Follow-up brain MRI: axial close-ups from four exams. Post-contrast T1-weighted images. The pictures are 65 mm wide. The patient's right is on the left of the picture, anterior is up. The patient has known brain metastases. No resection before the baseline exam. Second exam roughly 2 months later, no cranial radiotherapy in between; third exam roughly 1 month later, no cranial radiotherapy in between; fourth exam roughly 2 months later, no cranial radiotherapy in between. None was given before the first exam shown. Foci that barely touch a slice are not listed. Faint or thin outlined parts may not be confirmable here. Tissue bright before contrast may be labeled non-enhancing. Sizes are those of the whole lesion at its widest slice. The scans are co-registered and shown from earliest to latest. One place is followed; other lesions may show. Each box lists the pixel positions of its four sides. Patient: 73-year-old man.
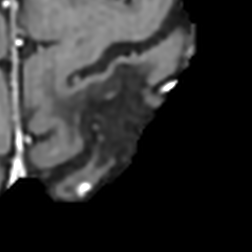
First exam: 4 mm, 0.02 mL, box left=79, top=183, right=91, bottom=195.
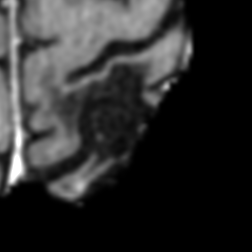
Second exam: 4 mm, 0.01 mL, box left=75, top=181, right=86, bottom=194.
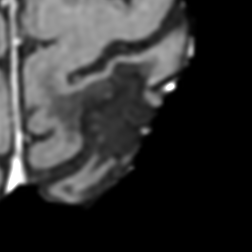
Third exam: no lesion outlined at this place.
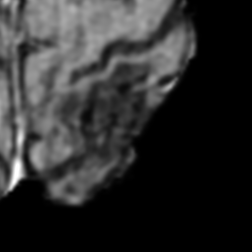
Fourth exam: no lesion outlined at this place.
Findings: The images follow a metastasis in the left parietal region. On the second exam, it measures 4 mm, previously 4 mm (volume 0.02 to 0.01 mL). On the third exam, it is no longer outlined (previously 4 mm). On the fourth exam, it still has no outline.
Impression: Lesion in the left parietal region: no longer outlined.